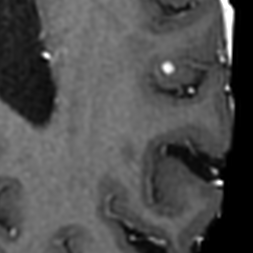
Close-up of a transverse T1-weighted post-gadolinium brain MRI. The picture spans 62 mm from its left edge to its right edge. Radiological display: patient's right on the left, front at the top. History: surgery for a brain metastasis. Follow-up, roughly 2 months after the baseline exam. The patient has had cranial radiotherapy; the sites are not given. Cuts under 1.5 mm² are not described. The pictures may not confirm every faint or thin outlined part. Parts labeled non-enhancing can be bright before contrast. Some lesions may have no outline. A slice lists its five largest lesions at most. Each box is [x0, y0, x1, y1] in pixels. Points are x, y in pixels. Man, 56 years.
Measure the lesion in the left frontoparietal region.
About 4 mm.
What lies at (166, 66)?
A metastasis, 4 mm, lies in the left frontoparietal region.